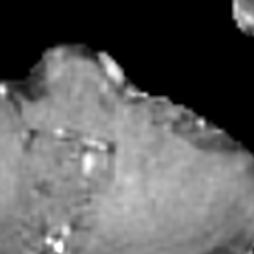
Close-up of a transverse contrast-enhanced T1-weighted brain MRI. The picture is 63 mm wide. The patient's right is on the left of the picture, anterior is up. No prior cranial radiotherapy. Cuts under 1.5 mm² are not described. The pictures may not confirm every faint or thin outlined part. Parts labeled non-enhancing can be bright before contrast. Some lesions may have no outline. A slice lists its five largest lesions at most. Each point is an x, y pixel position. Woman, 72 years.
- An enhancing lesion, 5 × 4 mm, lies in the cerebellum near the midline. Position: (87, 162).